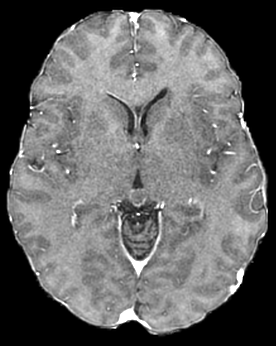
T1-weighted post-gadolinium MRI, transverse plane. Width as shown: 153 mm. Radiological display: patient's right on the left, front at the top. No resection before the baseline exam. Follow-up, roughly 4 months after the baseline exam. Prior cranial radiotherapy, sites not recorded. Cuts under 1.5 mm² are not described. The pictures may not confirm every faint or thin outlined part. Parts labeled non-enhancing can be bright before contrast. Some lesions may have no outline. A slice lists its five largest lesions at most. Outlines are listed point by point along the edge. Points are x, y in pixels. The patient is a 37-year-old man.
Findings: In the posterior fossa, near the midline there is a metastasis, 6 × 3 mm. In the picture: outline 131,189 134,189 135,192 133,193 133,195 132,196 132,199 131,200 129,199 129,194 130,193 130,190.
Impression: Enhancing nodule in the posterior fossa, near the midline.